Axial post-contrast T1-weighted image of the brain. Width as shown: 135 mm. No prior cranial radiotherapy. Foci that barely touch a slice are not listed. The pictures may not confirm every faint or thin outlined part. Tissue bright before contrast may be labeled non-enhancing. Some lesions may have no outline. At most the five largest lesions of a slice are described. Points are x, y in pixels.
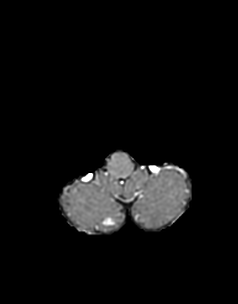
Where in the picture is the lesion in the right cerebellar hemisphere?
(108, 221).
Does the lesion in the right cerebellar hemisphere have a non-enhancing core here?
No non-enhancing core is outlined in it.